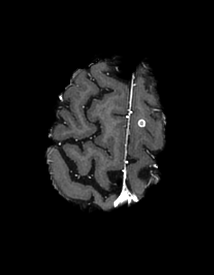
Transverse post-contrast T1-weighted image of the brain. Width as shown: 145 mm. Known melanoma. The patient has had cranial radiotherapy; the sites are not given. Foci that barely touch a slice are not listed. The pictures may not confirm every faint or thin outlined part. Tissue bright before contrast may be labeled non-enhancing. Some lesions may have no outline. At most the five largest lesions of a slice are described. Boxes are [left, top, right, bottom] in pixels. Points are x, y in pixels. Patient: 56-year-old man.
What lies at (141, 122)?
In the left frontal lobe there is a ring-enhancing lesion, 8 × 7 mm. A rim of enhancement surrounds a non-enhancing core.
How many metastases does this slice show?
One: 8 × 7 mm in the left frontal lobe.
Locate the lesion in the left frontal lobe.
Box [135, 118, 147, 128].